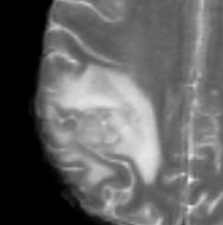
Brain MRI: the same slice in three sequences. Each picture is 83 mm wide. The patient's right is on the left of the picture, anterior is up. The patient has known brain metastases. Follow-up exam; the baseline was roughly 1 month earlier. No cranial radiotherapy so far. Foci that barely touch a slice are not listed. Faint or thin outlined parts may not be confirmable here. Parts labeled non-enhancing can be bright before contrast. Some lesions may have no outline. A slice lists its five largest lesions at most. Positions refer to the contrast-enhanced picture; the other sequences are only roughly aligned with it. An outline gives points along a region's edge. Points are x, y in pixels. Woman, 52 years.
T2-weighted image.
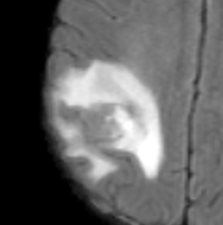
T2 FLAIR image.
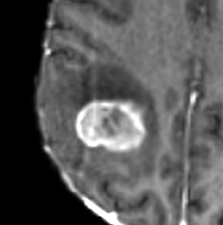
Contrast-enhanced T1-weighted image.
In the right frontoparietal region there is a metastasis, 32 × 24 mm. It has a part labeled non-enhancing. T2/FLAIR-bright signal around it, in keeping with edema, spans 52 × 41 mm. Position: outline (92, 99) (132, 99) (144, 105) (145, 121) (151, 126) (152, 154) (109, 154) (87, 147) (77, 137) (75, 117).